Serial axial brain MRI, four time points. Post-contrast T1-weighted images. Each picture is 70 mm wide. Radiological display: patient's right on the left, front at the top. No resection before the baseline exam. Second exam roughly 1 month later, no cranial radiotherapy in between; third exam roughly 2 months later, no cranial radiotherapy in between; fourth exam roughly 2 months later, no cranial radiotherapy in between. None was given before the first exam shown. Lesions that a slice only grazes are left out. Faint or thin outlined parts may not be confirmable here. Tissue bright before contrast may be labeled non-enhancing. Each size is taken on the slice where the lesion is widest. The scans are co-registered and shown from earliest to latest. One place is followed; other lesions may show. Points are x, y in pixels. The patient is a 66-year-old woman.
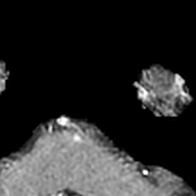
First exam: 4 mm, 0.02 mL, (75, 138).
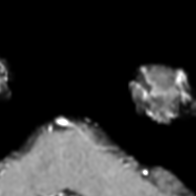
Second exam: no lesion outlined at this place.
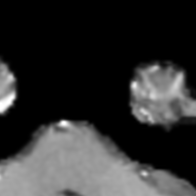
Third exam: no lesion outlined at this place.
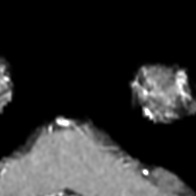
Fourth exam: no lesion outlined at this place.
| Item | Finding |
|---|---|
| Lesion | lesion in the brainstem |
| Second exam | is not outlined any more (4 mm before) |
| Third exam | still has no outline |
| Fourth exam | still has no outline |